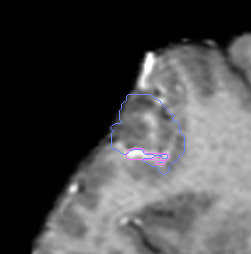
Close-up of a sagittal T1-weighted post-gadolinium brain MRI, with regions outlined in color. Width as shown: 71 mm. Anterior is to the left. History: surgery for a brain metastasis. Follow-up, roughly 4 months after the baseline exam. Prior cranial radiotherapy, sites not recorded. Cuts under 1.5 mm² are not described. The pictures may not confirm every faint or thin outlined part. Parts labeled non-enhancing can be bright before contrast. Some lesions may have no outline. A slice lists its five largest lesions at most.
Magenta: tumor; blue: surgical cavity.
Findings: There is a surgical cavity in the left frontal lobe, 25 × 20 mm on this slice. In the left frontal lobe there is enhancing tissue at the cavity margin, 12 × 4 mm in two parts.